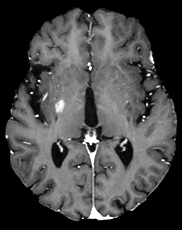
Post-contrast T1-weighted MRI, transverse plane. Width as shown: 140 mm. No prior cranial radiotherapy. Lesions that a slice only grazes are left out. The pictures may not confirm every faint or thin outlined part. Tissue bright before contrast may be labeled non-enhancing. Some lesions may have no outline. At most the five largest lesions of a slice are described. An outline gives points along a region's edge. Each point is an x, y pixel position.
A metastatic lesion in the right deep gray matter measures 12 × 8 mm. Location in the picture: outline (60, 99) (65, 100) (65, 108) (59, 114) (55, 111) (55, 103).